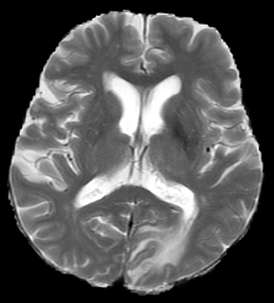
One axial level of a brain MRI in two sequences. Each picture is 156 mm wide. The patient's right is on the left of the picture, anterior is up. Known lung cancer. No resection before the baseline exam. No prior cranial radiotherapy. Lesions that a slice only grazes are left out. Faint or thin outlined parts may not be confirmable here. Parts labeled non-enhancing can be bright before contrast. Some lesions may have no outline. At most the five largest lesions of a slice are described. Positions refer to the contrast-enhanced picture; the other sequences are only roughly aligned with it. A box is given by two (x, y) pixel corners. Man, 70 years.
T2-weighted image.
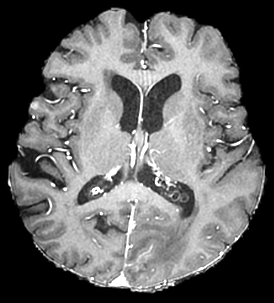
Contrast-enhanced T1-weighted image.
{"lesions on this slice": 2, "lesion 1": "enhancing nodule in the right frontal lobe, 6 × 5 mm; box (30, 101)-(39, 110)", "lesion 2": "enhancing mass in the left parieto-occipital region, 6 × 4 mm, edema 56 × 31 mm; box (144, 254)-(152, 264)"}